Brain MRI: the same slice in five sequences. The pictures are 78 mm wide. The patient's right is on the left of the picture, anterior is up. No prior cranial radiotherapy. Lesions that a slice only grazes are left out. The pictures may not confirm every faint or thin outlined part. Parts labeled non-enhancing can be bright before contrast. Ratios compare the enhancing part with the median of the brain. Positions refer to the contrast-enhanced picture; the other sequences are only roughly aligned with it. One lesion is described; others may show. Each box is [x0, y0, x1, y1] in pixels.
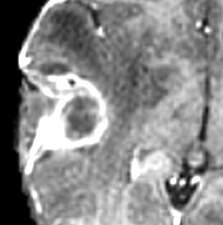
Contrast-enhanced T1-weighted image.
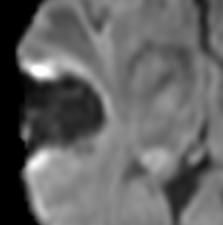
Diffusion-weighted image.
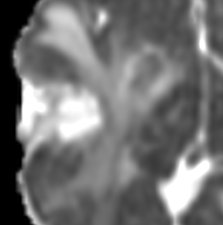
ADC map.
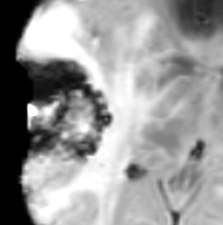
Susceptibility-weighted image.
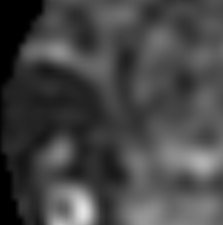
Arterial spin labeling perfusion image.
On the right there is an enhancing lesion, 12 × 7 mm. Position: box [140, 150, 172, 170]. The ADC of the enhancing part is about 0.8 times that of brain. There is no marked susceptibility signal loss in it. The ASL signal of the enhancing part is about 1.3 times that of brain.